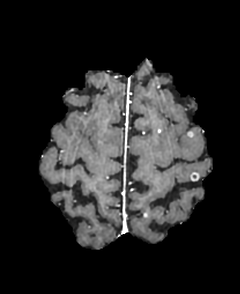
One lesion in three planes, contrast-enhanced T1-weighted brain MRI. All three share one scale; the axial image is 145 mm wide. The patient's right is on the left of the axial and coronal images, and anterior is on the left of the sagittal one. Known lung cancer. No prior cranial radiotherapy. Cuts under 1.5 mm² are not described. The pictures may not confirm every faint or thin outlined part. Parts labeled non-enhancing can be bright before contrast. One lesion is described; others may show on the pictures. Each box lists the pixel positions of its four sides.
Axial: 7 × 7 mm, box left=189, top=172, right=200, bottom=182.
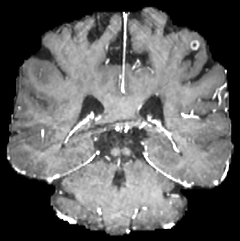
Coronal: 7 × 7 mm, box left=189, top=40, right=200, bottom=50.
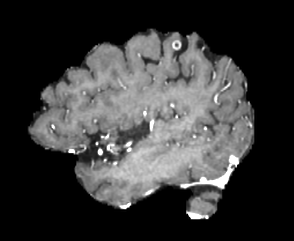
Sagittal: 7 × 7 mm, box left=172, top=40, right=182, bottom=50.
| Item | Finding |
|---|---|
| Lesion | metastasis in the left frontoparietal region |
| Size | 7 × 7 mm axial, 6 mm high, 0.13 mL |